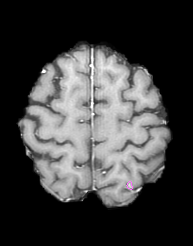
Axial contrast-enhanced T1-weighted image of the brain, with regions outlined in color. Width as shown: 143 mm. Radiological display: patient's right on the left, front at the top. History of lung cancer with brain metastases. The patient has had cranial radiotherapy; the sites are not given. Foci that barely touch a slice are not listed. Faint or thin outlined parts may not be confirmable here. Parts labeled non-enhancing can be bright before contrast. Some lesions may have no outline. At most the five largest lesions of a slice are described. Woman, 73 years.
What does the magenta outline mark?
A faint lesion, 5 × 4 mm, lies in the left parietal lobe.